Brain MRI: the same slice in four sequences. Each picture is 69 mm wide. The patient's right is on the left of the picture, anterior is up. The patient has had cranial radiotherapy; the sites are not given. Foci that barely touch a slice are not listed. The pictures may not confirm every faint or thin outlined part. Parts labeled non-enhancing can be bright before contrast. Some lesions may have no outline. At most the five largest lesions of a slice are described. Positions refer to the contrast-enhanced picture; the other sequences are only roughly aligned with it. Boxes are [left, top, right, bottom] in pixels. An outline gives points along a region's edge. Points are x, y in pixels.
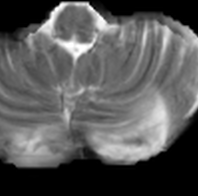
T2-weighted image.
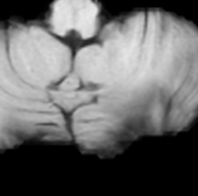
Unenhanced T1-weighted image.
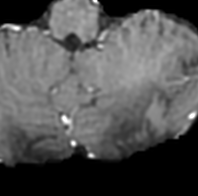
Post-contrast T1-weighted image.
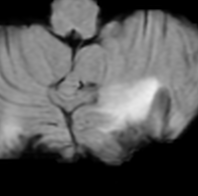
FLAIR image.
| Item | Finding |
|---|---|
| Cavity | in the right posterior fossa, 23 × 15 mm, edema 8 × 4 mm; box [5, 131, 69, 169] |
| Cavity 2 | in the left cerebellar hemisphere, 24 × 12 mm, edema 34 × 18 mm; parts at box [103, 131, 169, 163] and outline 162,93 165,94 165,98 170,101 169,108 165,107 165,101 159,98 |